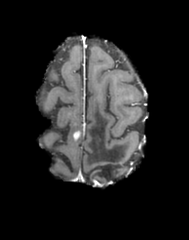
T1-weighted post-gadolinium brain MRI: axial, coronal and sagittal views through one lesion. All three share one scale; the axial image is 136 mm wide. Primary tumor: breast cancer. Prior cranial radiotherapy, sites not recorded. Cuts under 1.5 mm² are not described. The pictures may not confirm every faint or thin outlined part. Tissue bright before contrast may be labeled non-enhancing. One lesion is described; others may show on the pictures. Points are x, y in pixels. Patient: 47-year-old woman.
Axial: 9 × 6 mm, (76, 135).
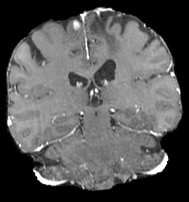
Coronal: 8 × 6 mm, (76, 24).
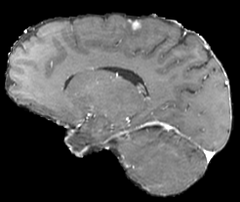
Sagittal: 12 × 9 mm, (135, 25).
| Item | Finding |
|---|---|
| Lesion | enhancing nodule in the right frontal lobe |
| Size | 9 × 6 mm axial, 8 mm high, 0.21 mL |